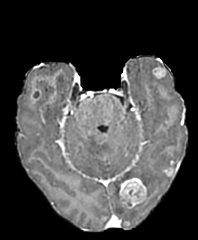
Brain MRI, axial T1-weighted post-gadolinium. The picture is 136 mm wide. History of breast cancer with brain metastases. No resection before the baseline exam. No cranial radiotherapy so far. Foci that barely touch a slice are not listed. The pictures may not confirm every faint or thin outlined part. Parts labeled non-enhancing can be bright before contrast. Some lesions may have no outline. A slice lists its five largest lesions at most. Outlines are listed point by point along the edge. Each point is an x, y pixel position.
Findings: Six metastases lie at this level. In the right temporal lobe there is an enhancing metastasis, 11 × 9 mm. Its center does not enhance. Position: outline 33,89 40,89 42,91 42,97 35,104 29,100 30,92. Near the tentorium on the left there is a metastasis, 23 × 21 mm. In the picture: outline 129,177 139,177 149,194 144,203 127,210 121,205 118,189. There is an enhancing nodule in the left occipital region, measuring 5 × 5 mm. Location in the picture: outline 124,221 129,221 130,226 124,227 123,226. In the left temporal lobe there is an enhancing metastasis, 11 × 10 mm. Position: outline 159,65 167,70 167,75 162,79 156,78 152,72. An enhancing lesion in the left temporo-occipital region measures 6 × 6 mm. Location in the picture: outline 170,167 173,171 171,175 167,175 164,170.
Impression: Multiple brain metastases.